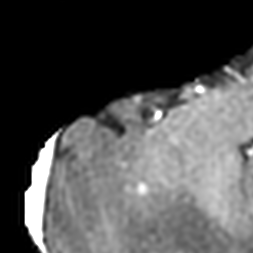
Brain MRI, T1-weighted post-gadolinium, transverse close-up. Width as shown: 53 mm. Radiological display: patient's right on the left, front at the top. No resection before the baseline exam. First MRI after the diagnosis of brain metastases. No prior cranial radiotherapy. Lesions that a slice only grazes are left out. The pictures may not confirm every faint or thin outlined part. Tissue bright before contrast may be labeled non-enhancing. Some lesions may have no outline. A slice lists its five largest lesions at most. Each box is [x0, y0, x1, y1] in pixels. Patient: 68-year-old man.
- A metastasis in the right cerebellar hemisphere measures 3 mm. Position: box [135, 182, 149, 195].